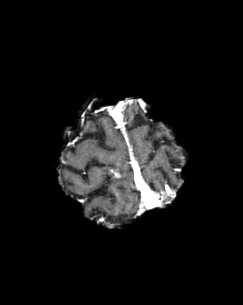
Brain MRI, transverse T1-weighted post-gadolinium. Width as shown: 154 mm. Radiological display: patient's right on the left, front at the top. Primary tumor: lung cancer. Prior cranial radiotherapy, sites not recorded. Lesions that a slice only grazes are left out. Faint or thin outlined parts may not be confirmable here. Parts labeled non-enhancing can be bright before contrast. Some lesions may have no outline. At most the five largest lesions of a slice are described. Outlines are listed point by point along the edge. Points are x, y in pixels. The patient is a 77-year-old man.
Findings: There is an enhancing metastasis in the right frontoparietal region, measuring 8 × 5 mm. Location in the picture: outline (111, 169) (116, 169) (121, 173) (121, 178) (119, 180) (113, 177) (113, 175) (110, 172).
Impression: Metastasis in the right frontoparietal region.